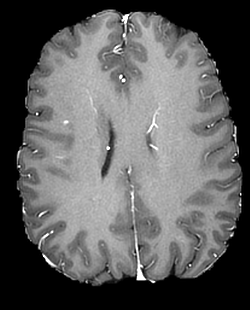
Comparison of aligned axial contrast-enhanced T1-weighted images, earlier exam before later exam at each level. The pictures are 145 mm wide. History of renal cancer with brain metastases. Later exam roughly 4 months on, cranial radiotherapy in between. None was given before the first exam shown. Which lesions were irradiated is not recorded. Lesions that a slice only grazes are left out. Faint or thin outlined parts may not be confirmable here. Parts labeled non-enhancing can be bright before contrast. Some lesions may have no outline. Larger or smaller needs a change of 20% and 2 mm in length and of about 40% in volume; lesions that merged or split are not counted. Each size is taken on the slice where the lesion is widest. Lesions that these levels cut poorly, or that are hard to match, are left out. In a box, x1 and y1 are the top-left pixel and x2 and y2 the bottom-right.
Level 1, earlier: lesion in the right frontal lobe, 5 mm, box x1=63 y1=119 x2=69 y2=126.
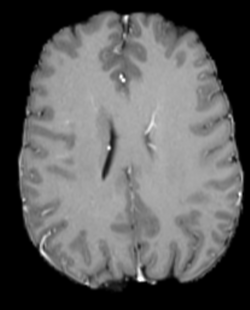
Level 1, later: the lesion in the right frontal lobe measures 3 mm, previously 5 mm (volume 0.02 to 0.01 mL), box x1=65 y1=121 x2=70 y2=125.
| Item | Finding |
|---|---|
| Outlined metastases | 1 earlier, 1 later |
| Their volume | 0.02 to 0.01 mL |